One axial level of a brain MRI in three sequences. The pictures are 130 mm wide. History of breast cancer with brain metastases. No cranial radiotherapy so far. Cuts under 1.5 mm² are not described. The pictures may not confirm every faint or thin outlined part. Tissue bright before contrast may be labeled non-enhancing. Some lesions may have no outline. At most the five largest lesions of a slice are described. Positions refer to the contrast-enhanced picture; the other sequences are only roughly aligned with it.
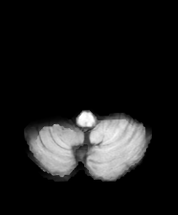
Pre-contrast T1-weighted image.
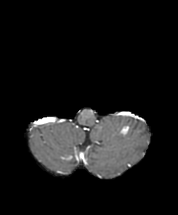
Post-contrast T1-weighted image.
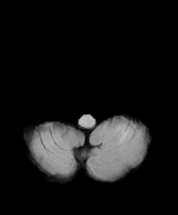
T2 FLAIR image.
{"lesions on this slice": 2, "lesion 1": "metastatic lesion in the right cerebellar hemisphere, 10 × 5 mm", "lesion 2": "enhancing nodule in the left cerebellar hemisphere, 9 × 7 mm, edema 11 × 5 mm beside it"}